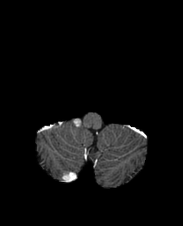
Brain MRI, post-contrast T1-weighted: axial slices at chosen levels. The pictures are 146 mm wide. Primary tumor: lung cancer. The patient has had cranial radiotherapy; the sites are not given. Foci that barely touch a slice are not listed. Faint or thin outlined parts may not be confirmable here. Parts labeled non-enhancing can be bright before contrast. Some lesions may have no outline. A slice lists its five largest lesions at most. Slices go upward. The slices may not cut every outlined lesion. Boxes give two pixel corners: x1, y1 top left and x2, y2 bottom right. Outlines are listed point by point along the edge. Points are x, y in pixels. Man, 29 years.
Slice 1: Enhancing lesion in the right cerebellar hemisphere, 13 × 9 mm, box x1=61 y1=171 x2=77 y2=183; metastasis in the right posterior fossa, 7 × 6 mm, box x1=74 y1=119 x2=82 y2=127.
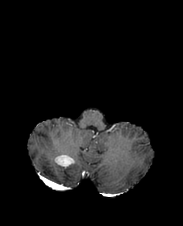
Slice 2: Metastatic lesion in the right cerebellar hemisphere, 17 × 10 mm, box x1=55 y1=155 x2=76 y2=168.
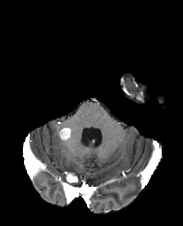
Slice 3: Enhancing lesion in the right cerebellar hemisphere, 12 × 10 mm, box x1=59 y1=127 x2=71 y2=141; enhancing metastasis near the tentorium on the right, 14 × 9 mm, box x1=65 y1=171 x2=79 y2=184.
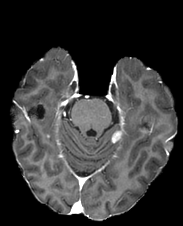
Slice 4: Enhancing nodule in the right temporal lobe, 3 mm, box x1=47 y1=135 x2=49 y2=138; enhancing lesion near the tentorium on the left, 12 × 8 mm, box x1=111 y1=131 x2=122 y2=144.
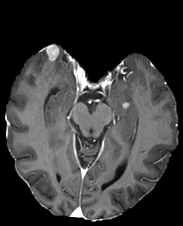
Slice 5: Metastasis in the right frontotemporal region, 14 × 12 mm, box x1=46 y1=45 x2=60 y2=62; metastasis in the left temporal lobe, 6 × 6 mm, box x1=122 y1=102 x2=129 y2=109.
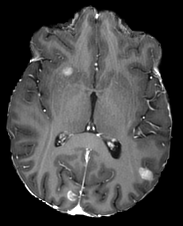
Slice 6: Enhancing metastasis in the right deep gray matter, 11 × 8 mm, box x1=61 y1=67 x2=74 y2=76; enhancing lesion in the right parieto-occipital region, 10 × 8 mm, box x1=67 y1=191 x2=77 y2=202; faint lesion in the paramedian parietal region, 5 mm, box x1=81 y1=162 x2=86 y2=167; enhancing metastasis in the left parietal lobe, 16 × 10 mm, box x1=138 y1=167 x2=153 y2=181.
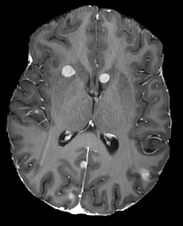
Slice 7: Enhancing metastasis in the right deep gray matter, 12 × 10 mm, box x1=61 y1=65 x2=76 y2=77; enhancing lesion in the right parieto-occipital region, 6 × 6 mm, box x1=69 y1=193 x2=76 y2=200; metastasis in the paramedian parietal region, 7 × 6 mm, box x1=80 y1=161 x2=87 y2=169; metastasis in the left cerebral hemisphere, 10 × 9 mm, box x1=98 y1=73 x2=110 y2=84; metastatic lesion in the left parietal lobe, 11 × 8 mm, box x1=140 y1=169 x2=150 y2=181 (six outlined lesions in all).
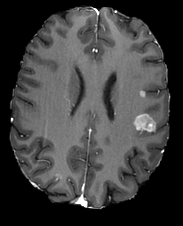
Slice 8: Poorly enhancing lesion in the right parietal lobe, 6 × 5 mm, box x1=55 y1=174 x2=62 y2=181; metastatic lesion in the left frontoparietal region, 19 × 16 mm, box x1=133 y1=113 x2=156 y2=133; enhancing metastasis in the left frontal lobe, 7 × 6 mm, box x1=139 y1=90 x2=147 y2=98.
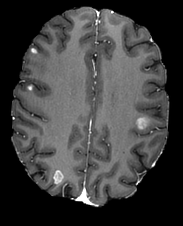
Slice 9: Enhancing lesion in the right frontal lobe, 6 × 5 mm, box x1=27 y1=84 x2=33 y2=91; enhancing lesion in the right frontal lobe, 6 × 5 mm, box x1=31 y1=47 x2=37 y2=54; metastasis in the right parietal lobe, 12 × 9 mm, box x1=54 y1=170 x2=64 y2=184; metastasis in the left frontoparietal region, 12 × 11 mm, box x1=136 y1=117 x2=150 y2=130.
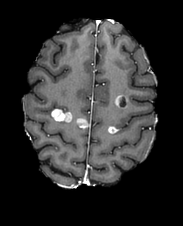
Slice 10: Enhancing metastasis in the right frontal lobe, 18 × 11 mm, box x1=51 y1=109 x2=73 y2=123; metastatic lesion in the right frontal lobe, 12 × 9 mm, box x1=76 y1=118 x2=89 y2=129; enhancing metastasis in the left frontal lobe, 9 × 7 mm, box x1=108 y1=126 x2=119 y2=134; enhancing lesion in the left frontal lobe, 12 × 12 mm, box x1=114 y1=95 x2=128 y2=109.
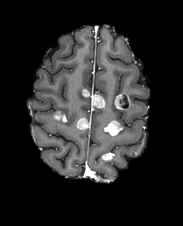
Slice 11: Enhancing metastasis in the right frontal lobe, 12 × 11 mm, box x1=76 y1=118 x2=90 y2=130; enhancing lesion in the left frontal lobe, 13 × 11 mm, box x1=92 y1=94 x2=106 y2=109; metastatic lesion in the left frontoparietal region, 11 × 7 mm, box x1=101 y1=153 x2=115 y2=162; enhancing metastasis in the left frontal lobe, 15 × 13 mm, box x1=104 y1=120 x2=123 y2=136; metastatic lesion in the left frontal lobe, 15 × 14 mm, box x1=114 y1=94 x2=131 y2=111 (seven outlined lesions in all).
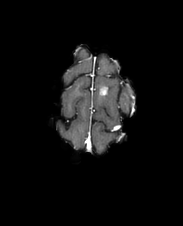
Slice 12: Enhancing metastasis in the left frontal lobe, 9 × 8 mm, box x1=99 y1=86 x2=108 y2=96; metastasis in the left frontal lobe, 8 × 4 mm, box x1=112 y1=125 x2=121 y2=131.
- Outlined metastases on these slices: 28.
- The largest by volume lies in the left frontoparietal region and measures 19 × 16 mm.